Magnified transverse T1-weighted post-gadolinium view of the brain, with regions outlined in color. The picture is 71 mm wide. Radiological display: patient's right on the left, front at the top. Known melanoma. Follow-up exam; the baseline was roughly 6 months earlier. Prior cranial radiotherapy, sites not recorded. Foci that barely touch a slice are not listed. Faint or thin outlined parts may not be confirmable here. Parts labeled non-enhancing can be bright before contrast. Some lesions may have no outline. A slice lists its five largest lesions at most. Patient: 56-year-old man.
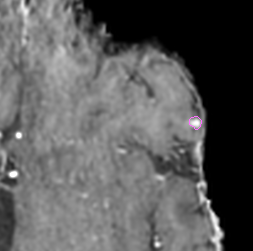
Magenta: tumor.
There is an enhancing nodule in the left frontal lobe, measuring 4 mm.